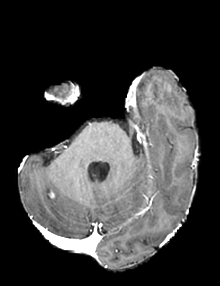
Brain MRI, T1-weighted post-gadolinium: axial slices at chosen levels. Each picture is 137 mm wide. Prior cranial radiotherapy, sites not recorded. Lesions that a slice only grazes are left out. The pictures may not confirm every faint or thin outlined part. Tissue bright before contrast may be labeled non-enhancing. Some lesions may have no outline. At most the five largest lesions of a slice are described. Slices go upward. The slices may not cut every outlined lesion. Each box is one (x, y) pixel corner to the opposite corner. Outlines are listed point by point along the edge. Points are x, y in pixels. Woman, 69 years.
Slice 1: Enhancing nodule in the right cerebellar hemisphere, 6 × 4 mm, outline 51,190 55,193 55,198 52,199 48,195.
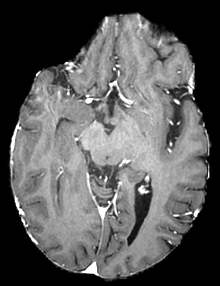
Slice 2: No metastasis is outlined at this level.
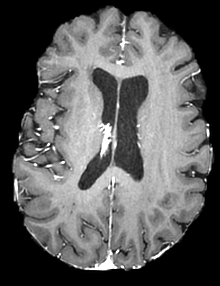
Slice 3: No lesion marked on this slice.
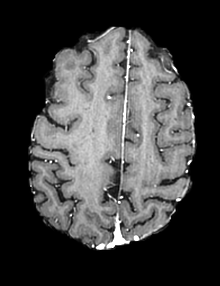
Slice 4: No lesion marked on this slice.
One metastasis of 6 × 4 mm (0.05 mL) lies in the right cerebellar hemisphere.